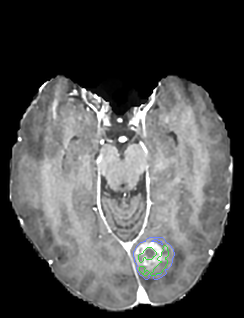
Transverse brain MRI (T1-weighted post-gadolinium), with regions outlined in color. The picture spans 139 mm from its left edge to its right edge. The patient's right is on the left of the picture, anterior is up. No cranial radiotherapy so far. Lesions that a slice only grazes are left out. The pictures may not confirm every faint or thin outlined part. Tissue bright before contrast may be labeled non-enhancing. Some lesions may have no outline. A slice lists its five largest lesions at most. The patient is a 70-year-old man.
Blue: tumor; green: non-enhancing core.
- An enhancing lesion, 25 × 22 mm, lies in the left cerebral hemisphere. It is partly non-enhancing.